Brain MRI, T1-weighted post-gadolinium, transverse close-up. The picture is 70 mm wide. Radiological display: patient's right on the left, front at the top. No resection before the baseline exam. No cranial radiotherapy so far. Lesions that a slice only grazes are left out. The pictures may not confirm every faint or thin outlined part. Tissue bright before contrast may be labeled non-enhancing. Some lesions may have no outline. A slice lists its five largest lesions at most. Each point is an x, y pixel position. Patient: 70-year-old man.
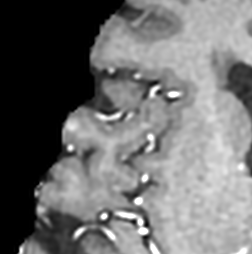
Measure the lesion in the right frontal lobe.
About 5 mm.
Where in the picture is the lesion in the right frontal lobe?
(73, 124).